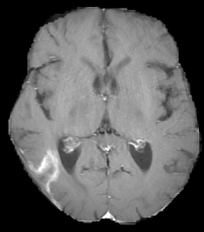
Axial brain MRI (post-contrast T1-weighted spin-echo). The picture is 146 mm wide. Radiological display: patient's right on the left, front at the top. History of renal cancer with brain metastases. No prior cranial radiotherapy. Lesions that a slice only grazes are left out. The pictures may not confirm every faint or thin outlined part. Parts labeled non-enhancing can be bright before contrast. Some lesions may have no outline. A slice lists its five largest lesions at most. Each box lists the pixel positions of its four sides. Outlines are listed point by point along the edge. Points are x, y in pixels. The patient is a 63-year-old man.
There is a surgical cavity in the right cerebral hemisphere, 20 × 19 mm on this slice. Position: box left=28, top=156, right=55, bottom=181. Enhancement along the surgical cavity in the right cerebral hemisphere measures 30 × 16 mm in two parts. Location in the picture: parts at outline (47, 152) (52, 152) (56, 158) (58, 159) (58, 174) (53, 178) (49, 178) (49, 173) (51, 173) (55, 168) (55, 163) (54, 160) (50, 156) (44, 158) (45, 160) (43, 168) (41, 168) (40, 170) (36, 171) (40, 164) (40, 161) (42, 160) (42, 157) (45, 156) and box left=46, top=182, right=49, bottom=193.